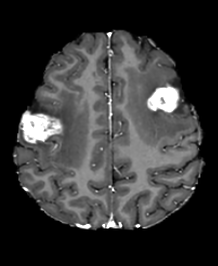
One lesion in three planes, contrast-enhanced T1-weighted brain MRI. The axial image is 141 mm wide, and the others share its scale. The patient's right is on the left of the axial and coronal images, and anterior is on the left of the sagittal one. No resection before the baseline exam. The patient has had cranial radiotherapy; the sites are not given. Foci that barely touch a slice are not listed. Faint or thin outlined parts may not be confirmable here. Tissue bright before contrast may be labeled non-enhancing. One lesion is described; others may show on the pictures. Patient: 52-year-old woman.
Axial: 24 × 19 mm.
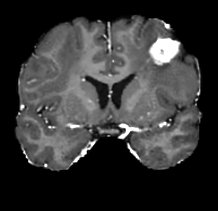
Coronal: 22 × 19 mm.
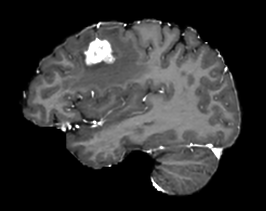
Sagittal: 22 × 19 mm.
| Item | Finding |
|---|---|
| Lesion | enhancing lesion in the left frontal lobe |
| Size | 24 × 19 mm axial, 20 mm high, 3.8 mL |